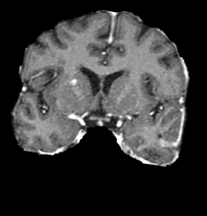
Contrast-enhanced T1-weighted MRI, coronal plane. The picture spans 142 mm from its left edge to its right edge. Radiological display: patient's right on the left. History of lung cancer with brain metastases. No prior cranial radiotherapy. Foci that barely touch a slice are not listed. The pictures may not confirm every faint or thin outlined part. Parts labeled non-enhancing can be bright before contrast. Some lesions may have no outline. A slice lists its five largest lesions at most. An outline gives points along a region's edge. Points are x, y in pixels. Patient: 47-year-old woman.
There is a metastatic lesion in the right subinsular region, measuring 6 × 5 mm. It has a part labeled non-enhancing. Location in the picture: outline (73, 79) (78, 80) (78, 83) (75, 87) (70, 84) (70, 81). Enhancing tissue at the cavity margin, 12 × 7 mm, lies in the left temporal lobe. Location in the picture: outline (162, 139) (165, 139) (167, 141) (173, 141) (176, 143) (177, 142) (178, 140) (178, 146) (162, 147) (161, 146).